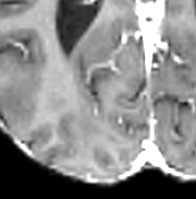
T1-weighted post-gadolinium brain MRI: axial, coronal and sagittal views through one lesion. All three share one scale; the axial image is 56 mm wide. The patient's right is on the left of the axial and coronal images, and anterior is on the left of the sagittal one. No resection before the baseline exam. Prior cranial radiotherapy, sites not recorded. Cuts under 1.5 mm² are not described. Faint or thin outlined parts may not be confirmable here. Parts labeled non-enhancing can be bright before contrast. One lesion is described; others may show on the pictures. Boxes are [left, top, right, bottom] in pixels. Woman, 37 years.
Axial: 11 × 5 mm, box [73, 136, 88, 173].
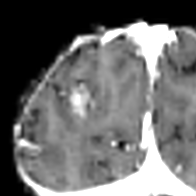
Coronal: 14 × 6 mm, box [70, 87, 90, 134].
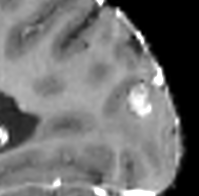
Sagittal: 16 × 11 mm, box [129, 87, 173, 136].
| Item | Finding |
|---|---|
| Lesion | lesion in the right parieto-occipital region |
| Size | 11 × 5 mm axial, 14 mm high, 0.35 mL |
| Part labeled non-enhancing | 61% |